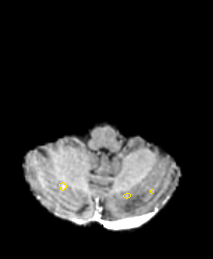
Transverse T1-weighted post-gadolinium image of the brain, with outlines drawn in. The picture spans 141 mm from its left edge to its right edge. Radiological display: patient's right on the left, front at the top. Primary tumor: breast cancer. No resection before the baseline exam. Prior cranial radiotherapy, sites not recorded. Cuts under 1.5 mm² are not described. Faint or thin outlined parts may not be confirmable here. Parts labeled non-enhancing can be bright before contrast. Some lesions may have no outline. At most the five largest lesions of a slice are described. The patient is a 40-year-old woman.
Yellow: tumor.
- Three metastases lie at this level.
- A poorly enhancing lesion, 5 mm, lies in the right cerebellar hemisphere.
- A faint lesion, 4 mm, lies in the left cerebellar hemisphere.
- A poorly enhancing lesion, 2 mm, lies in the left cerebellar hemisphere.